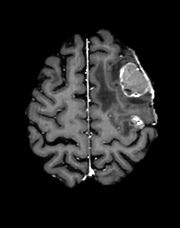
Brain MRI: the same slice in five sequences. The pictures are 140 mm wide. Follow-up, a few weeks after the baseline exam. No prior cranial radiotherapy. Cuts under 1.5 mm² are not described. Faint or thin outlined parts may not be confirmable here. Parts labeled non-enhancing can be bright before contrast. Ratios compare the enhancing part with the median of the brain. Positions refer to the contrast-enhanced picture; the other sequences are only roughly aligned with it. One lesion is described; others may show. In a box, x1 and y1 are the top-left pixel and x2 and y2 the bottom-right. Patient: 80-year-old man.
Contrast-enhanced T1-weighted image.
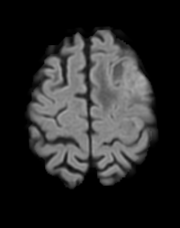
Diffusion-weighted image.
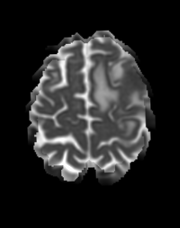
ADC map.
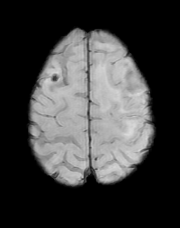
Susceptibility-weighted image.
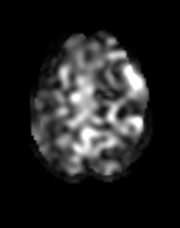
Arterial spin labeling perfusion image.
{"lesion": "enhancing metastasis in the left frontal lobe, 59 × 24 mm in two parts, small non-enhancing parts; parts at box x1=119 y1=50 x2=155 y2=105 and box x1=154 y1=109 x2=158 y2=122", "ADC": "ratio 0.9", "perfusion": "ratio 2.7"}